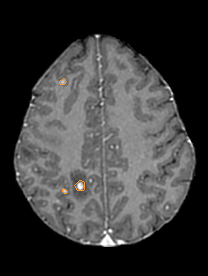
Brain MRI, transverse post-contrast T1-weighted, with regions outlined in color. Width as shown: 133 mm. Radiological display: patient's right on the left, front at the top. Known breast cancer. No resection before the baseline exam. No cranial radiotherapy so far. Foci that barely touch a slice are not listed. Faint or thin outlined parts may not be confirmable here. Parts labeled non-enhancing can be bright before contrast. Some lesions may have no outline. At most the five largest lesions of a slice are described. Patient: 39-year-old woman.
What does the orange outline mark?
In the right frontal lobe there is a metastasis, 4 mm. There is an enhancing nodule in the right parietal lobe, measuring 3 mm. A metastasis, 6 × 6 mm, lies in the right parietal lobe.